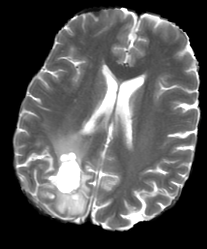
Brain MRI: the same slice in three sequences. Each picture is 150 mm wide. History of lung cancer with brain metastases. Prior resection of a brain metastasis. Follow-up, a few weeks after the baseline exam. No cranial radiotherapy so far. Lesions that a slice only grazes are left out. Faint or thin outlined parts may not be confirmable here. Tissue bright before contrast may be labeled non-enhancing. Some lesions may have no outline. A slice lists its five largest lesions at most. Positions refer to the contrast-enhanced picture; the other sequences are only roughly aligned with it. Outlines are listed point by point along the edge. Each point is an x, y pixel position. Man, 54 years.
T2-weighted image.
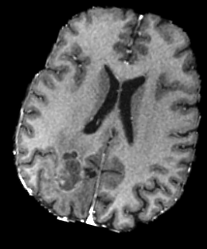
Post-contrast T1-weighted image.
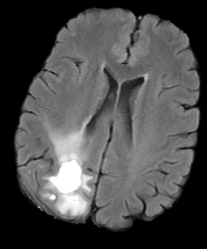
FLAIR image.
A resection cavity of 32 × 22 mm lies in the right parietal lobe. T2/FLAIR-bright signal of 72 × 49 mm, edema or treatment change, borders it. Position: parts at outline 48,192 53,192 56,195 56,201 55,202 51,202 47,198 47,196 49,195 49,194 and outline 71,151 78,155 81,183 72,193 59,193 49,181 61,165 61,155.